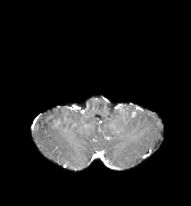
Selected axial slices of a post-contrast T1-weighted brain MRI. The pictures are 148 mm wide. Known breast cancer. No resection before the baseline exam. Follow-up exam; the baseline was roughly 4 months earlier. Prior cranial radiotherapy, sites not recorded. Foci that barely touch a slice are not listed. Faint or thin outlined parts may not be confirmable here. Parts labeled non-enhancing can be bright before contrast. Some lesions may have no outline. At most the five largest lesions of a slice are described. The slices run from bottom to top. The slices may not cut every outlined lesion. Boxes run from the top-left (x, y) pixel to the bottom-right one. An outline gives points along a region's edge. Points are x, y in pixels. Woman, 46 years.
Slice 1: Enhancing metastasis in the left cerebellar hemisphere, 5 × 3 mm, box (132, 111) to (136, 117).
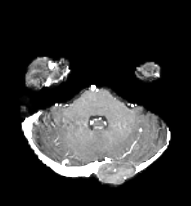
Slice 2: Enhancing lesion in the left cerebellar hemisphere, 5 mm, box (139, 128) to (143, 134).
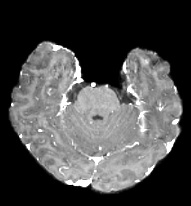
Slice 3: Lesion near the tentorium on the left, 4 mm, box (156, 134) to (160, 138).
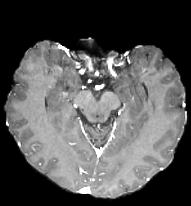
Slice 4: No metastasis recorded here.
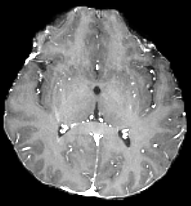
Slice 5: No lesion marked on this slice.
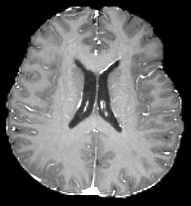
Slice 6: No metastasis is outlined at this level.
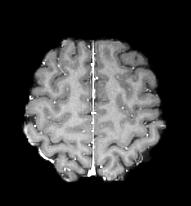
Slice 7: No metastasis recorded here.
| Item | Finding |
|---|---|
| Metastases | 3, total 0.07 mL |
| Largest by volume | 5 × 3 mm in the left cerebellar hemisphere |